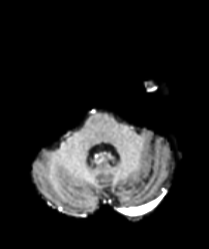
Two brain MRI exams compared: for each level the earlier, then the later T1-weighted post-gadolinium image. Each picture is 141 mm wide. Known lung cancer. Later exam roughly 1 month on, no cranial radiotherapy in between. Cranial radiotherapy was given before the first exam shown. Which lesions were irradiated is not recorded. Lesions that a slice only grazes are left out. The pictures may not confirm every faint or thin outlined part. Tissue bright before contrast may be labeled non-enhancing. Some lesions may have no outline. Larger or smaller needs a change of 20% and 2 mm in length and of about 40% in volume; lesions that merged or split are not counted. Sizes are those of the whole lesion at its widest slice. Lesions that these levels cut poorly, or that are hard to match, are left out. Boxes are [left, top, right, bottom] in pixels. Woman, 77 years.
Level 1, earlier: lesion in the cerebellum near the midline, 8 mm, box [95, 154, 106, 164].
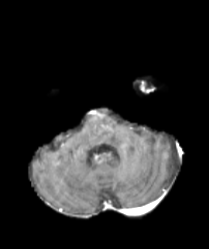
Level 1, later: the lesion in the cerebellum near the midline measures 8 mm against 8 mm before (volume 0.14 to 0.08 mL), box [94, 154, 102, 163].
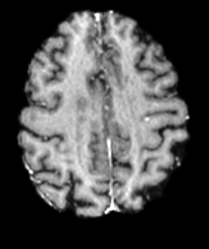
Level 2, earlier: lesion in the left frontal lobe, 4 mm, box [145, 117, 149, 122].
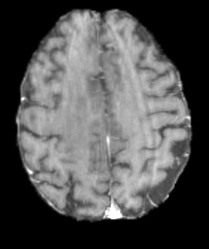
Level 2, later: the lesion in the left frontal lobe is not outlined any more (4 mm before).
{"changes": "one no longer outlined"}